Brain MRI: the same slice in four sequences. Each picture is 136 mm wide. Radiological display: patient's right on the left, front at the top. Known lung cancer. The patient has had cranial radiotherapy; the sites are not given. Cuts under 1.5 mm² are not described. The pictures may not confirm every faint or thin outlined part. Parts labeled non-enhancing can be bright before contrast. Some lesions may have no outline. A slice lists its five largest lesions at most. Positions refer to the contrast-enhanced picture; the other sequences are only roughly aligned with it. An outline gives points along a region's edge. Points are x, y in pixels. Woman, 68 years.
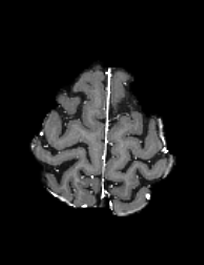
T1-weighted post-gadolinium image.
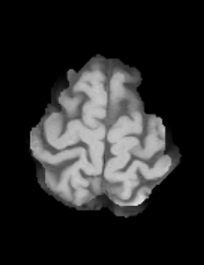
Pre-contrast T1-weighted image.
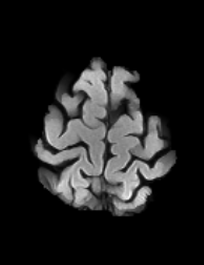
T2 FLAIR image.
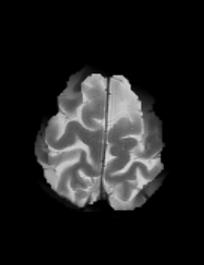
T2-weighted image.
There is a plaque-like enhancing deposit over the right parietal region, measuring 23 mm long and up to 3 mm thick. In the picture: outline 47,188 58,195 62,195 64,198 68,199 76,207 70,206 65,202 62,202 61,200 52,195 51,193 49,193.